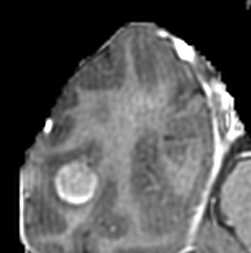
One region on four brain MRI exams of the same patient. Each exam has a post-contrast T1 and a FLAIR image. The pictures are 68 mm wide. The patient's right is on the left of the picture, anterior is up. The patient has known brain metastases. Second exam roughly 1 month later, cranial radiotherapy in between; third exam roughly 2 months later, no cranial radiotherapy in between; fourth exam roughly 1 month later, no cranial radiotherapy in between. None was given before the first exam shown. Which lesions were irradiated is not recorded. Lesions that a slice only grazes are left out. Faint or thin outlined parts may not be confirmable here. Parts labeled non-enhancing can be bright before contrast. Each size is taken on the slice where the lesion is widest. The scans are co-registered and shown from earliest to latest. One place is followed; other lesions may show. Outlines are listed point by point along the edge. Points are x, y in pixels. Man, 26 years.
First exam: 13 × 12 mm, 0.77 mL, outline 72,161 86,164 100,178 100,189 79,206 57,198 53,182 57,171.
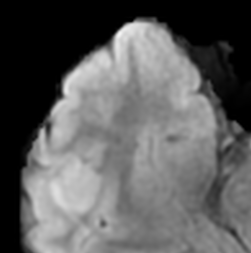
First exam, FLAIR: edema 13 × 6 mm at this level, 0.55 mL in all.
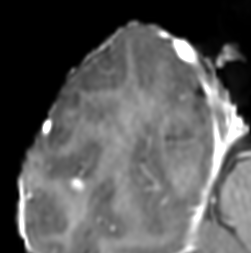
Second exam: 5 × 4 mm, 0.05 mL, outline 75,178 85,183 88,189 84,192 76,193 68,187.
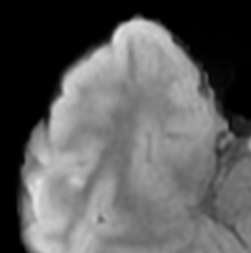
Second exam, FLAIR image.
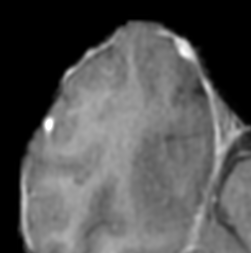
Third exam: no lesion outlined at this place.
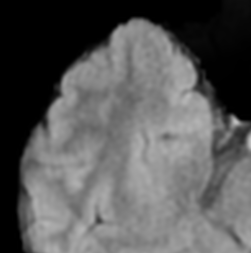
Third exam, FLAIR image.
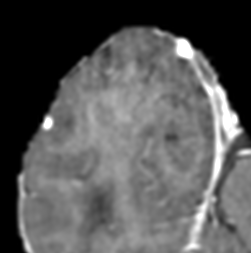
Fourth exam: no lesion outlined at this place.
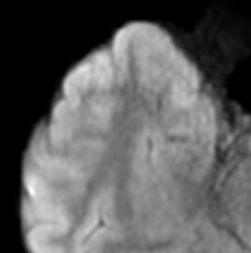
Fourth exam, FLAIR image.
Target: a metastasis in the right temporal lobe. On the second exam, it decreased from 13 to 5 mm (volume 0.77 to 0.05 mL). On the third exam, it is not outlined any more (5 mm before). On the fourth exam, it still has no outline.